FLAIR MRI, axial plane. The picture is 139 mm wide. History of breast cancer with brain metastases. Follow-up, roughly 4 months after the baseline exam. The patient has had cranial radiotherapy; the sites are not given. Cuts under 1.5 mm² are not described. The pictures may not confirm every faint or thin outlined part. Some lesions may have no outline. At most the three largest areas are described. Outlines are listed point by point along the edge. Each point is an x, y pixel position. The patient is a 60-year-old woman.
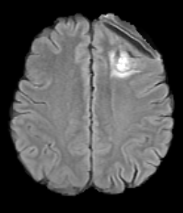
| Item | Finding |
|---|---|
| Edema 1 | 27 × 23 mm in the left frontal lobe; outline (111, 50) (115, 50) (115, 66) (120, 68) (121, 71) (123, 74) (124, 72) (128, 72) (131, 71) (132, 69) (134, 69) (136, 67) (137, 63) (136, 59) (139, 59) (139, 67) (137, 68) (139, 69) (138, 74) (134, 74) (131, 77) (128, 77) (126, 79) (117, 79) (115, 77) (111, 77) (110, 76) (110, 63) (109, 62) (109, 52) |